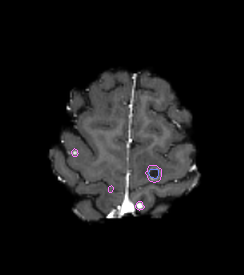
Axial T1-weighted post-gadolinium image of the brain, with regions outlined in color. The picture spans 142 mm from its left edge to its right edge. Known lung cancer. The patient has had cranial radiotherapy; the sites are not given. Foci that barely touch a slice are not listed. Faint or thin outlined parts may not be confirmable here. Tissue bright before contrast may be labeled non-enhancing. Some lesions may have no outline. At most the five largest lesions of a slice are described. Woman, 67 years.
Magenta: tumor; blue: non-enhancing core.
An enhancing lesion, 4 mm, lies in the right frontoparietal region. A faint lesion, 4 mm, lies in the right frontoparietal region. There is an enhancing lesion in the left parietal lobe, measuring 5 mm. In the left frontoparietal region there is a faint lesion, 10 × 9 mm.